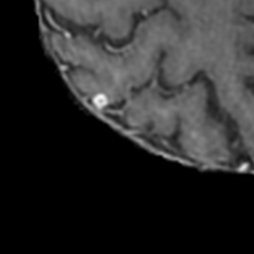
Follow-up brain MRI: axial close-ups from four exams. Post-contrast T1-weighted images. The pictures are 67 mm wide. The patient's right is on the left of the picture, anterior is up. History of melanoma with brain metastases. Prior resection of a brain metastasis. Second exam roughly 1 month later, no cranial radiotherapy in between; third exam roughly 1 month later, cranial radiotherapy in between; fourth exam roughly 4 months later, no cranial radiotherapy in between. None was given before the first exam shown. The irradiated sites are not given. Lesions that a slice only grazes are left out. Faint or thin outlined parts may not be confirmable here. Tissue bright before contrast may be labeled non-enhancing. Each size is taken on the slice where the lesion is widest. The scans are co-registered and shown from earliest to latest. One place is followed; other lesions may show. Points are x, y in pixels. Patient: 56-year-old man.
First exam: 5 × 4 mm, 0.08 mL, (99, 101).
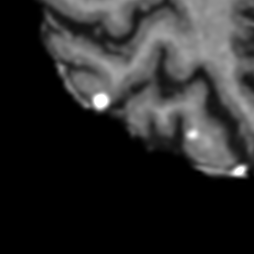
Second exam: 6 × 4 mm, 0.09 mL, (101, 101).
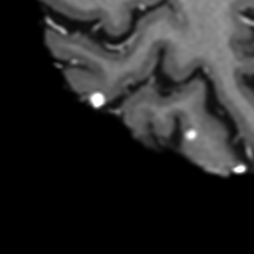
Third exam: 6 × 5 mm, 0.05 mL, (96, 99).
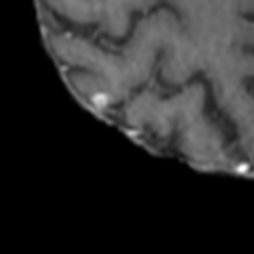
Fourth exam: 6 × 4 mm, 0.08 mL, (100, 97).
A lesion in the right parietal lobe is followed. On the second exam, it shows no clear change in size (6 mm, previously 5 mm). On the third exam, it measures 6 mm against 6 mm before (volume 0.09 to 0.05 mL). On the fourth exam, it measures 6 mm against 6 mm before (volume 0.05 to 0.08 mL).